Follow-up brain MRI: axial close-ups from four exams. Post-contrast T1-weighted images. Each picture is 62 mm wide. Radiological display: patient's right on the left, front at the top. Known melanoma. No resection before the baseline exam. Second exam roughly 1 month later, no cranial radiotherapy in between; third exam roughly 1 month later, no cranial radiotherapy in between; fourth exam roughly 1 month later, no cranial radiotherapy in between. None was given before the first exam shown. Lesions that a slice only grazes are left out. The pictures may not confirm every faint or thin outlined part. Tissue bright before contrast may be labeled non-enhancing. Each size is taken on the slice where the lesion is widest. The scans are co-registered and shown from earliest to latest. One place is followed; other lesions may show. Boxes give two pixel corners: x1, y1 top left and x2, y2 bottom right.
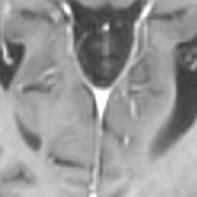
First exam: no lesion outlined at this place.
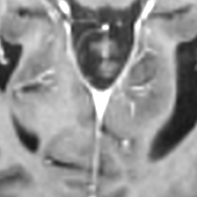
Second exam: no lesion outlined at this place.
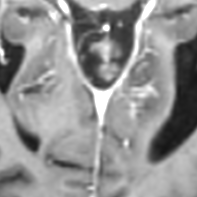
Third exam: 2 mm, 0.005 mL, faint, box x1=107 y1=75 x2=113 y2=80.
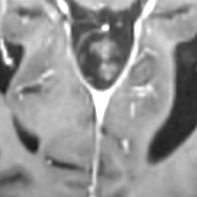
Fourth exam: no lesion outlined at this place.
Findings: A metastasis in the posterior fossa, near the midline is followed. On the second exam, it has no outline yet. On the third exam, it has newly appeared (2 mm). On the fourth exam, it is not outlined any more (2 mm before).